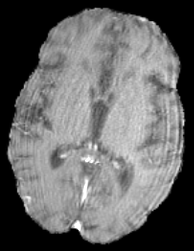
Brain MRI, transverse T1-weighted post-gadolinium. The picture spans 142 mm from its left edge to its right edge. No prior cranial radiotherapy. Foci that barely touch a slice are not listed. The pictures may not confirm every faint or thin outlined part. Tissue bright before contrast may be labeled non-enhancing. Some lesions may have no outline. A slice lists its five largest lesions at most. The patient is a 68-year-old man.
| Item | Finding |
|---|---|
| Lesion 1 | enhancing nodule in the right parieto-occipital region, 7 × 4 mm |